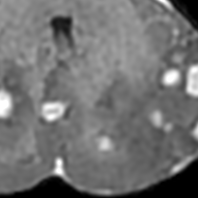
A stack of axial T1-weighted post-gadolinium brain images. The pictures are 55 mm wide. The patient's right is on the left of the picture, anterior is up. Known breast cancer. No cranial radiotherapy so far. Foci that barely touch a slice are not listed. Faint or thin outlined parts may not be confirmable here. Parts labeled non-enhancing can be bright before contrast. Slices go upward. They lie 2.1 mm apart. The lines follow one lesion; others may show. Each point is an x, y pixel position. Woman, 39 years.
Slice 1: the lesion has no outline here.
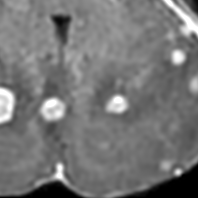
Slice 2: 7 × 6 mm, (117, 105).
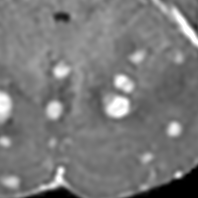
Slice 3: 20 × 8 mm in two parts, parts at (117, 105) and (137, 58).
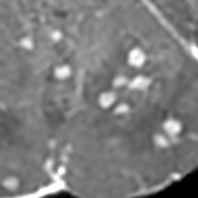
Slice 4: 20 × 13 mm in three parts, parts at (140, 82) and (121, 109) and (137, 57).
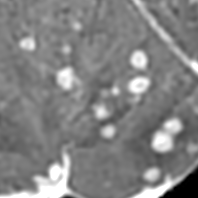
Slice 5: 27 × 12 mm in four parts, largest parts at (100, 110) and (138, 85) and (138, 59).
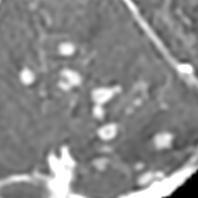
Slice 6: 28 × 14 mm in five parts, largest parts at (101, 95) and (108, 132) and (140, 85).
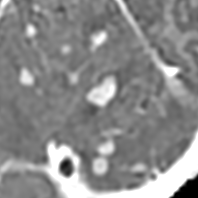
Slice 7: 27 × 11 mm in three parts, parts at (101, 94) and (100, 165) and (109, 131).
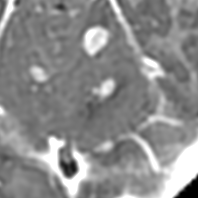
Slice 8: 21 × 8 mm in two parts, parts at (100, 93) and (106, 146).
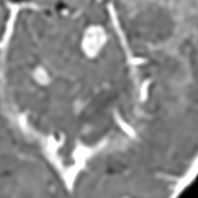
Slice 9: the lesion has no outline here.
There is an enhancing metastasis in the left cerebellar hemisphere. It measures 28 × 14 mm in the axial plane and 17 mm in total height, with a volume of 1.1 mL.